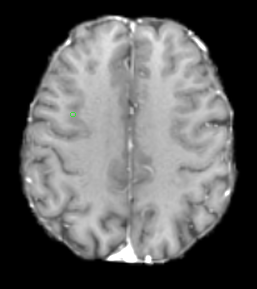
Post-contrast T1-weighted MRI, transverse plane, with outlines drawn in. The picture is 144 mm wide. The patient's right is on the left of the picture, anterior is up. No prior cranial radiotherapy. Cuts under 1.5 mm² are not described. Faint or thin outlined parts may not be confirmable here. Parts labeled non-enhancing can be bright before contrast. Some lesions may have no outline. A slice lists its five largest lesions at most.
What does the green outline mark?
In the right frontal lobe there is a faint lesion, 3 mm.